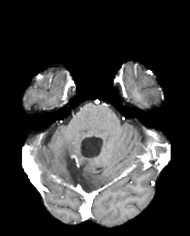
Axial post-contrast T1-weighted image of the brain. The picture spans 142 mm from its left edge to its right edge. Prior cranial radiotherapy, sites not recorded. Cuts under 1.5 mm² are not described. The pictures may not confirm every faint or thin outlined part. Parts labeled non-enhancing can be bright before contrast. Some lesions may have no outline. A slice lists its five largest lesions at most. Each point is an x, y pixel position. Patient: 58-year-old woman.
{"cavity": "in the right posterior fossa, 31 × 18 mm; (77, 178)", "lesion 1": "enhancement along the surgical cavity in the right cerebellar hemisphere, 6 × 4 mm; (72, 156)"}